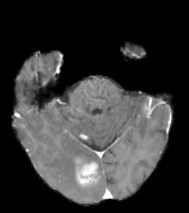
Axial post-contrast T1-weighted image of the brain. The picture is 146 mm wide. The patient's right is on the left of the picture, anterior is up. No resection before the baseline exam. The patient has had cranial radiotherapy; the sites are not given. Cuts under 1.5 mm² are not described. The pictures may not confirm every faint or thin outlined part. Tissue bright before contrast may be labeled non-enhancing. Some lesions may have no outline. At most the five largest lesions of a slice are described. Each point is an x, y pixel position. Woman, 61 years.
{"lesions on this slice": 2, "lesion 1": "metastasis in the right parieto-occipital region, 28 × 22 mm, with a part labeled non-enhancing; (86, 173)", "lesion 2": "metastatic lesion near the tentorium on the right, 8 × 6 mm, with a part labeled non-enhancing; (83, 137)"}